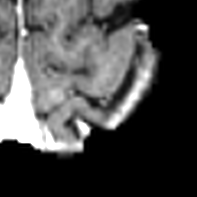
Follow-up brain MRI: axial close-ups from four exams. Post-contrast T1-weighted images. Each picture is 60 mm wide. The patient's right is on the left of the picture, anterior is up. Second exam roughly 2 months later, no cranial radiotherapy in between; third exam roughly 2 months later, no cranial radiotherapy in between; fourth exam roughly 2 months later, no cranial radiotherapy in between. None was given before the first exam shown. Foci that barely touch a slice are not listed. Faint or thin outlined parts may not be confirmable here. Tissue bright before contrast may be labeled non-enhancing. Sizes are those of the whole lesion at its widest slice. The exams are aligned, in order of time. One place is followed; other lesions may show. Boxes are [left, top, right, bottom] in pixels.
First exam: 5 × 5 mm, 0.05 mL, box [49, 88, 63, 104].
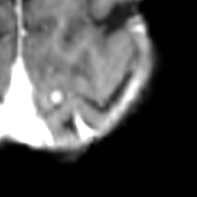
Second exam: 5 × 5 mm, 0.04 mL, box [49, 90, 61, 104].
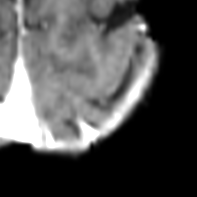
Third exam: no lesion outlined at this place.
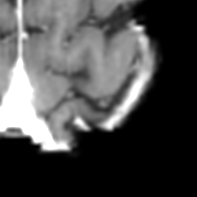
Fourth exam: no lesion outlined at this place.
The images follow a metastasis in the left frontoparietal region. On the second exam, it measures about the same, 5 mm. On the third exam, it has no outline now; it measured 5 mm. On the fourth exam, it still has no outline.